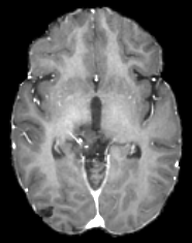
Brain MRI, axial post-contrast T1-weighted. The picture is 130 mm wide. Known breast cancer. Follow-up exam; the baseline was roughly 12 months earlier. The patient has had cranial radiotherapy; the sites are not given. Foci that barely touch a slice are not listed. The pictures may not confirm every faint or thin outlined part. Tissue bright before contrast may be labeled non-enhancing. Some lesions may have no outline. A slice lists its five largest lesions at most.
Postoperative cavity in the right occipital lobe, 12 × 7 mm.